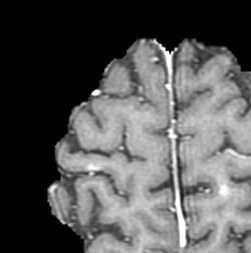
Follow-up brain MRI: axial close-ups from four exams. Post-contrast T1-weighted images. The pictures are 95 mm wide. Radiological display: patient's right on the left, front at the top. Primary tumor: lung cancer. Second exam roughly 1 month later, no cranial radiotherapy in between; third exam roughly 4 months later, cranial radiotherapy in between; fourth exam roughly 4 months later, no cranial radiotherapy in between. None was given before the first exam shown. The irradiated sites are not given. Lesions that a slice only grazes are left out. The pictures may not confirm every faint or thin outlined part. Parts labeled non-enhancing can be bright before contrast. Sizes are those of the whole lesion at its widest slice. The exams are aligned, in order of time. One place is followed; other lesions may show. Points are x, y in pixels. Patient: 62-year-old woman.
First exam: 8 × 3 mm, 0.09 mL, (89, 169).
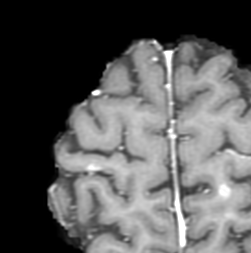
Second exam: 6 × 3 mm, 0.07 mL, (91, 167).
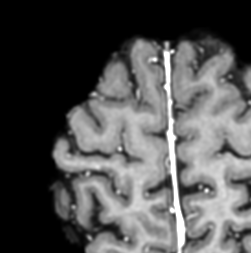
Third exam: 3 mm, 0.005 mL, (96, 165).
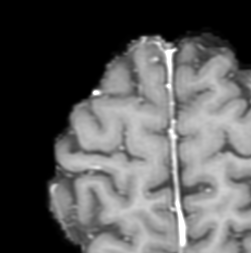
Fourth exam: 4 mm, 0.01 mL, (96, 166).
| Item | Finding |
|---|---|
| Lesion | metastasis in the right frontoparietal region |
| Second exam | measures 6 mm against 8 mm before (volume 0.09 to 0.07 mL) |
| Third exam | is smaller: 3 mm, previously 6 mm |
| Fourth exam | measures 4 mm, previously 3 mm (volume 0.005 to 0.01 mL) |